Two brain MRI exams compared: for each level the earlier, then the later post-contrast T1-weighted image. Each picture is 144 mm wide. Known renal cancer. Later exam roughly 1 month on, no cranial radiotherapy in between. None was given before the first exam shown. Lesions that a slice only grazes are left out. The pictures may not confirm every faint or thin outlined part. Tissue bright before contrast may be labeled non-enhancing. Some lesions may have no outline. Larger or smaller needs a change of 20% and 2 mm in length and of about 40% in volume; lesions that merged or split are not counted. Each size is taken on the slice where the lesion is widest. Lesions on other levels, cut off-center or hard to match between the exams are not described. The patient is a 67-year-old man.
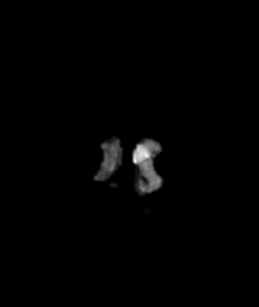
Level 1, earlier: lesion in the left frontal lobe, 10 mm.
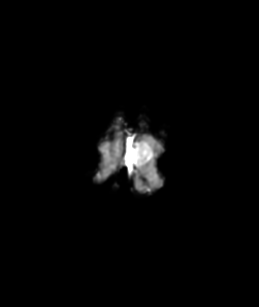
Level 1, later: the lesion in the left frontal lobe has grown from 10 to 15 mm (volume 0.35 to 1.0 mL).
Outlined metastases on the whole exam: one earlier, one now. Their total volume went from 0.35 to 1.0 mL. Among the lesions described: one larger.